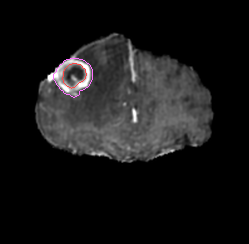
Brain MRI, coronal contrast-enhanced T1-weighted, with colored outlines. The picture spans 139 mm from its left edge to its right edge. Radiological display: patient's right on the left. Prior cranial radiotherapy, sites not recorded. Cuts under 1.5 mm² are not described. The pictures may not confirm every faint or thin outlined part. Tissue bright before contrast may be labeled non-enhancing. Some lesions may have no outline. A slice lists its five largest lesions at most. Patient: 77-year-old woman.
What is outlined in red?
The non-enhancing core, 14 × 12 mm.
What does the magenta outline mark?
There is an enhancing mass in the right frontal lobe, measuring 22 × 21 mm. It is ring-enhancing.